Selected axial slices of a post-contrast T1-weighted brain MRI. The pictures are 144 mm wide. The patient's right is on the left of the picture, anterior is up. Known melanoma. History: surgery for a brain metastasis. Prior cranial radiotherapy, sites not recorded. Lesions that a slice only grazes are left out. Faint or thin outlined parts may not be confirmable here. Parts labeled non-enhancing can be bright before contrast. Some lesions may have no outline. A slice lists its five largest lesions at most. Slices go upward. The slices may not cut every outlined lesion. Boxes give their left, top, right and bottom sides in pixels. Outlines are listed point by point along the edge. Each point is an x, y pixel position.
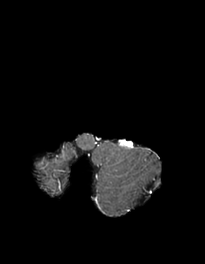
Slice 1: No metastasis is outlined at this level.
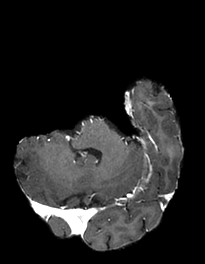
Slice 2: No metastasis recorded here.
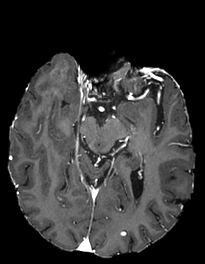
Slice 3: Metastasis in the left parieto-occipital region, 5 × 5 mm.
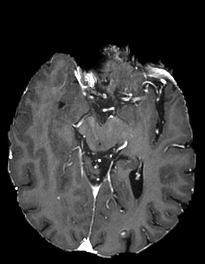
Slice 4: Metastasis in the right temporo-occipital region, 2 mm; metastatic lesion in the left parieto-occipital region, 4 mm.
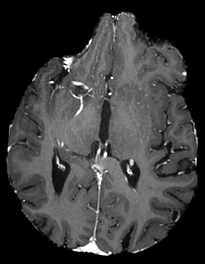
Slice 5: Enhancing nodule in the left frontal lobe, 4 mm.
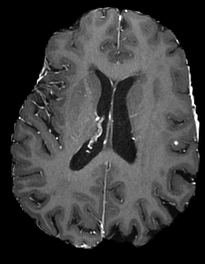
Slice 6: Enhancing metastasis in the left frontoparietal region, 4 mm.
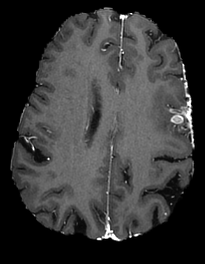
Slice 7: Metastasis in the left parietal lobe, 2 mm; enhancing tissue at the cavity margin in the left frontal lobe, 20 × 16 mm; surgical cavity in the left frontal lobe, 10 × 4 mm.
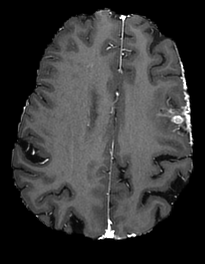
Slice 8: Enhancing nodule at the surface of the right frontal region, 4 mm; enhancement along the surgical cavity in the left frontal lobe, 24 × 15 mm; enhancement along the surgical cavity in the left frontal lobe, 5 × 2 mm, outline (178, 131) (183, 134) (184, 134) (184, 136) (182, 137) (180, 135) (179, 135) (178, 134); surgical cavity in the left frontal lobe, 9 × 4 mm.
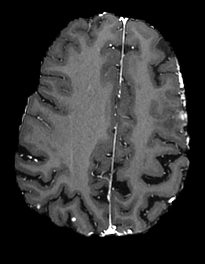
Slice 9: Enhancing nodule in the right parietal lobe, 4 mm; metastasis in the right parietal lobe, 5 × 4 mm; largely non-enhancing metastasis at the surface of the right frontal region, 9 × 5 mm; enhancement along the surgical cavity in the left frontal lobe, 6 × 5 mm.
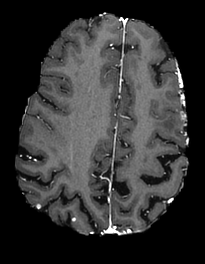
Slice 10: Enhancing nodule in the right parietal lobe, 5 mm; enhancing metastasis in the right parietal lobe, 4 mm; ring-enhancing metastasis at the surface of the right frontal region, 8 × 5 mm; enhancement along the surgical cavity in the left frontal lobe, 7 × 4 mm.
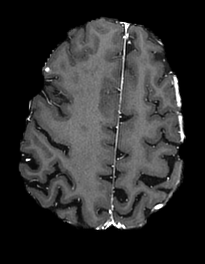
Slice 11: Metastasis in the right frontal lobe, 5 × 4 mm.
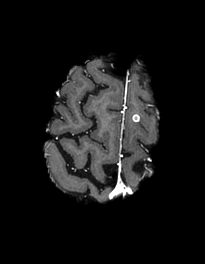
Slice 12: Centrally non-enhancing metastasis in the left frontal lobe, 8 × 6 mm.
Outlined metastases on these slices: ten. The largest by volume, 8 × 6 mm, is in the left frontal lobe. Surgical cavity in the left frontal lobe, 13 × 7 mm, with 1.4 mL of enhancing tissue at its margin.